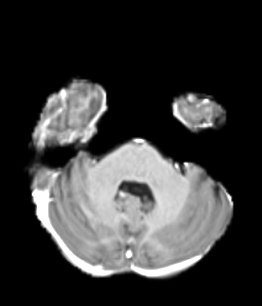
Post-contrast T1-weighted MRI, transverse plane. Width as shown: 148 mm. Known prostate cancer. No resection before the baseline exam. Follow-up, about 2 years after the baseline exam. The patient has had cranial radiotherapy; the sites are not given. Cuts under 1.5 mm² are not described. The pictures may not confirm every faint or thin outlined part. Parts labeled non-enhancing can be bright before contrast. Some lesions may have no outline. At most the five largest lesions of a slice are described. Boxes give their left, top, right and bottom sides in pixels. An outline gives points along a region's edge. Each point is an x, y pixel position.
A sheet-like enhancing lesion, 45 mm from end to end in two parts, lies over the right cerebral hemisphere. In the picture: parts at box left=32, top=165, right=39, bottom=169 and outline (50, 97) (57, 99) (53, 106) (57, 108) (61, 116) (58, 120) (56, 133) (60, 134) (66, 128) (73, 128) (77, 131) (83, 123) (89, 123) (90, 120) (95, 120) (95, 132) (90, 140) (46, 140) (47, 144) (44, 147) (33, 144) (33, 133) (39, 125) (42, 110).